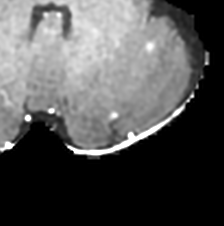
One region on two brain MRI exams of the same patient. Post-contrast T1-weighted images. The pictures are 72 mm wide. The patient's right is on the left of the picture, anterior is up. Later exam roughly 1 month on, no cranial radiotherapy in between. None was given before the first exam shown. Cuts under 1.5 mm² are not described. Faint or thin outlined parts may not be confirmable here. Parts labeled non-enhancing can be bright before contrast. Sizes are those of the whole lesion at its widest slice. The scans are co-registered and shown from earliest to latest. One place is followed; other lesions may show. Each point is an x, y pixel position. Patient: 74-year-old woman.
First exam: 4 mm, 0.02 mL, (113, 115).
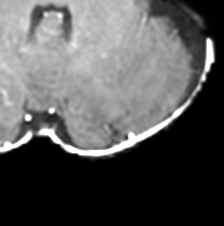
Second exam: no lesion outlined at this place.
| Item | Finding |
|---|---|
| Lesion | lesion in the left cerebellar hemisphere |
| Second exam | is not outlined any more (4 mm before) |